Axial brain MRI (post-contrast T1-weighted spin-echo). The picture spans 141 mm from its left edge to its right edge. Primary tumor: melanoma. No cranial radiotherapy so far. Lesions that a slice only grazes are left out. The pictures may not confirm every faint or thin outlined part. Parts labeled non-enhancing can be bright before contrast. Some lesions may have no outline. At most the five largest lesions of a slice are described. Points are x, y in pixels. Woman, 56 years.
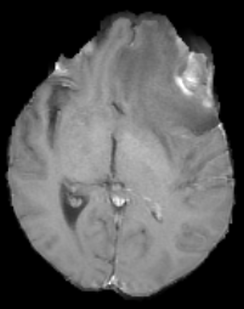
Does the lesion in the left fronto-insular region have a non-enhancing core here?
No non-enhancing core is outlined in it.
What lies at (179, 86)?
Enhancement along the surgical cavity in the left fronto-insular region measures 14 mm long and up to 3 mm thick.
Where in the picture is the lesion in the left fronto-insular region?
(179, 86).